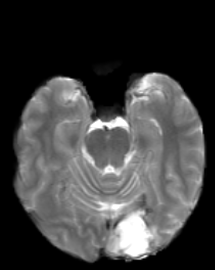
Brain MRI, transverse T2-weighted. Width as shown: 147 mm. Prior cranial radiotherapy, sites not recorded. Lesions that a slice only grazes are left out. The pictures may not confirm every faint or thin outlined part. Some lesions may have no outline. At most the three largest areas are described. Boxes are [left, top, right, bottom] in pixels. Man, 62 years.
{"edema 1": "19 × 10 mm near the tentorium on the left; box [107, 230, 121, 256]", "edema 2": "14 × 8 mm; box [148, 225, 162, 243]"}